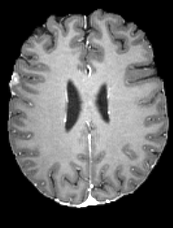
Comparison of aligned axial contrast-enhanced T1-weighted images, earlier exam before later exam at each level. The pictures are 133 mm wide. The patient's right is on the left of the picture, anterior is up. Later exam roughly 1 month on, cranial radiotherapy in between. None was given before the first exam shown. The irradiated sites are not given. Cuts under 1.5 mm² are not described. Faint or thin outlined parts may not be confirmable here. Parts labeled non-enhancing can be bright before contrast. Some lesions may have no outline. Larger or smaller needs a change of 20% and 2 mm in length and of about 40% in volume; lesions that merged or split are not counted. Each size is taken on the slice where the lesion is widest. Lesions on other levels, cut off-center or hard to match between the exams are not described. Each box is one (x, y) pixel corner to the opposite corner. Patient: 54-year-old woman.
Level 1, earlier: lesion in the right frontal region, 11 mm.
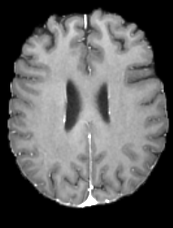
Level 1, later: the lesion in the right frontal region is no longer outlined (previously 11 mm).
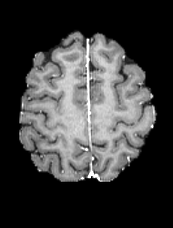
Level 2, earlier: lesion in the right parietal lobe, 2 mm, faint, box (53, 137) to (55, 140).
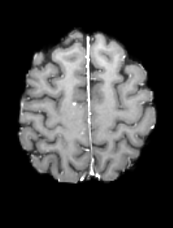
Level 2, later: the lesion in the right parietal lobe has no outline now; it measured 2 mm.
- Among the lesions described: two no longer outlined.